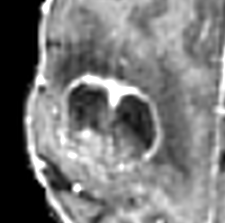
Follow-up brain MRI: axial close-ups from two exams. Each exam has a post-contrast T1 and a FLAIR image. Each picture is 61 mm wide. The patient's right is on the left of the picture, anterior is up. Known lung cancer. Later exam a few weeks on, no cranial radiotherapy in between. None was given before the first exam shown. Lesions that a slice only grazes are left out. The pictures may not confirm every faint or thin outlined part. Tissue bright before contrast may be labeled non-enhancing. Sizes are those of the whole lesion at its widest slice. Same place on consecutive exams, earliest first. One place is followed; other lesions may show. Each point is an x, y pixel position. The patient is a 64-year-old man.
First exam: 31 × 30 mm, 11 mL, (107, 127).
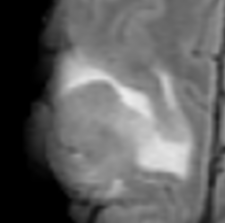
First exam, FLAIR: edema 32 × 17 mm at this level, 29 mL in all.
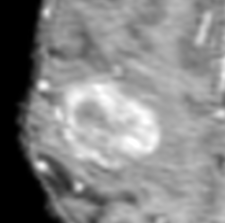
Second exam: 31 × 24 mm, 8.1 mL, (106, 126).
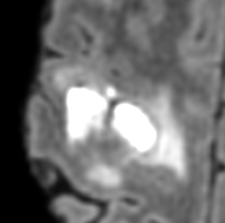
Second exam, FLAIR: edema 34 × 28 mm at this level, 17 mL in all.
A metastasis in the right frontoparietal region is followed. On the second exam, it measures 31 mm against 31 mm before (volume 11 to 8.1 mL). Over the same time the edema decreased from 29 to 17 mL.